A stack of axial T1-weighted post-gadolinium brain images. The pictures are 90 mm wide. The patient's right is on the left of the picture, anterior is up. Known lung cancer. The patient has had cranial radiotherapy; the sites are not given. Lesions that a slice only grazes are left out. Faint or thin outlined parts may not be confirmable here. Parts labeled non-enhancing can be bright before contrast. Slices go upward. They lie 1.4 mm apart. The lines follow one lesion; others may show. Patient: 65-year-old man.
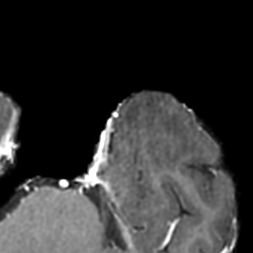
Slice 1: the lesion has no outline here.
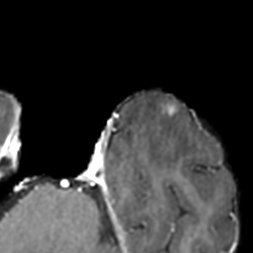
Slice 2: 7 × 6 mm.
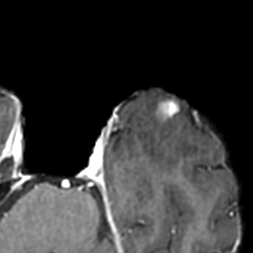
Slice 3: 10 × 8 mm.
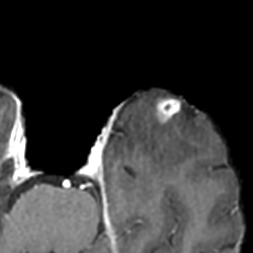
Slice 4: 12 × 9 mm.
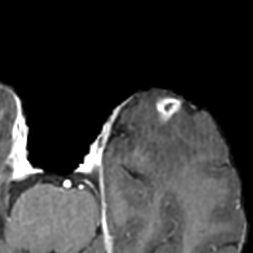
Slice 5: 11 × 9 mm.
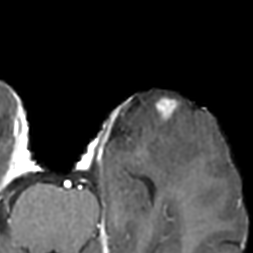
Slice 6: 9 × 9 mm.
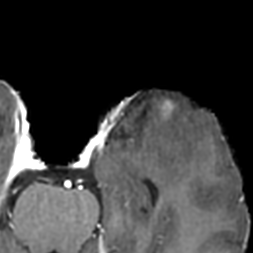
Slice 7: 5 mm.
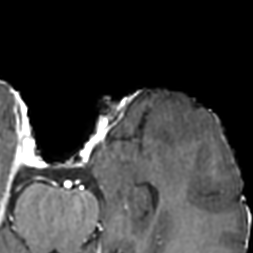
Slice 8: the lesion has no outline here.
Findings: The images show an enhancing lesion in the left temporal lobe. It measures 12 × 9 mm in the axial plane and 9 mm in total height, with a volume of 0.39 mL.